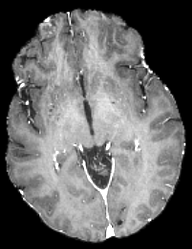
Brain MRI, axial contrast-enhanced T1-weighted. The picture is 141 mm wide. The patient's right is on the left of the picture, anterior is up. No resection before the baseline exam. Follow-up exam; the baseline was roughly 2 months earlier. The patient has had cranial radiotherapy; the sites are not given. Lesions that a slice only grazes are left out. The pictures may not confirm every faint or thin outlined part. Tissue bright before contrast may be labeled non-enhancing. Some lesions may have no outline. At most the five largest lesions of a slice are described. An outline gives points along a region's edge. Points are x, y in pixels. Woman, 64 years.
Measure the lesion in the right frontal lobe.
About 14 × 11 mm.
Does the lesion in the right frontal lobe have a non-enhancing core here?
Yes, a non-enhancing core is outlined in it.